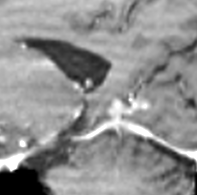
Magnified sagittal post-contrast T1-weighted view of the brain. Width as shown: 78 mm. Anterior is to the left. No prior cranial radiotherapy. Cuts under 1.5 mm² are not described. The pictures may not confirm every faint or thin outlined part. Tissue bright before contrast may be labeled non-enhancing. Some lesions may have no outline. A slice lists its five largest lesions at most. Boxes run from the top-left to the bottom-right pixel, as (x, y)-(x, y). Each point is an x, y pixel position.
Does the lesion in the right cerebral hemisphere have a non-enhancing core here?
No non-enhancing core is outlined in it.
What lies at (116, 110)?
There is an enhancing lesion in the right cerebral hemisphere, measuring 18 × 10 mm.
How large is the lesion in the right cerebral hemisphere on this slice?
About 18 × 10 mm.